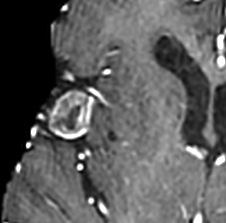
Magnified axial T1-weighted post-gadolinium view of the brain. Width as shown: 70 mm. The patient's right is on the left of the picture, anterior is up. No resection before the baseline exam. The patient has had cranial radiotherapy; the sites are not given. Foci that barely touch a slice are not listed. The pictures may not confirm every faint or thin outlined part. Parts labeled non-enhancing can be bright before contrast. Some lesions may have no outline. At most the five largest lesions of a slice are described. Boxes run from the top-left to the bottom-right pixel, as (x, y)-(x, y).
Findings: There is an enhancing lesion in the right frontotemporal region, measuring 17 × 14 mm. It has a non-enhancing center. Position: box (49, 89)-(92, 141).
Impression: Enhancing lesion in the right frontotemporal region.